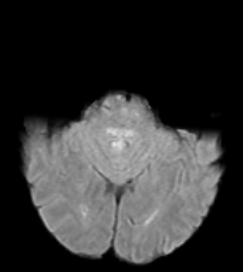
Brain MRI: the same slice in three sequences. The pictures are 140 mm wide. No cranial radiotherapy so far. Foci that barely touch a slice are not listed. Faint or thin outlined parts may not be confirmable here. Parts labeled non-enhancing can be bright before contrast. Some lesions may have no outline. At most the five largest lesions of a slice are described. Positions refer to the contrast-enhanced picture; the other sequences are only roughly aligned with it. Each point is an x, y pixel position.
FLAIR image.
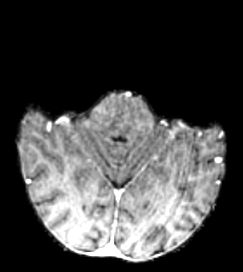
T1-weighted post-gadolinium image.
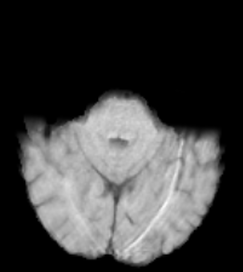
Pre-contrast T1-weighted image.
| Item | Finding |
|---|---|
| Lesion 1 | metastasis in the right cerebellar hemisphere, 6 × 4 mm, no edema outlined; (87, 123) |